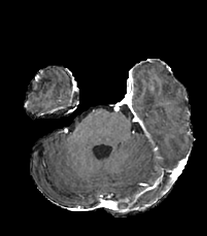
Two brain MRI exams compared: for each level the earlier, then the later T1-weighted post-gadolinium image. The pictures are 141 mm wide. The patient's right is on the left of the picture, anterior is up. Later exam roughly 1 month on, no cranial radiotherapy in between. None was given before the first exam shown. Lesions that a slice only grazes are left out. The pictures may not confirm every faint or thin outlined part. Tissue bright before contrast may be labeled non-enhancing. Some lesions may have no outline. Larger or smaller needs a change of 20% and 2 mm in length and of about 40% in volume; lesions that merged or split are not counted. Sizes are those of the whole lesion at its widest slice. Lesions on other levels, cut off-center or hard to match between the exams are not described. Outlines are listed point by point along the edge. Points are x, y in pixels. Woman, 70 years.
Level 1, earlier: lesion over the left frontotemporal region, 32 mm, outline 130,70 132,71 131,75 133,78 133,96 131,102 131,107 129,107 126,104 118,102 120,102 124,98 125,95 131,91 131,84 128,78 129,77 129,71.
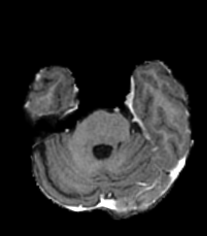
Level 1, later: the lesion over the left frontotemporal region has shrunk from 32 to 23 mm, outline 131,77 133,77 134,82 134,97 132,103 132,111 130,111 129,108 125,104 125,101 127,99 127,95 130,92.
Outlined metastases on the whole exam: one earlier, one now. Their total volume went from 1.7 to 1.0 mL. Among the lesions described: one smaller.